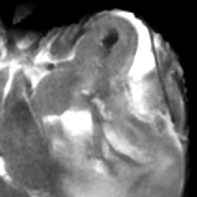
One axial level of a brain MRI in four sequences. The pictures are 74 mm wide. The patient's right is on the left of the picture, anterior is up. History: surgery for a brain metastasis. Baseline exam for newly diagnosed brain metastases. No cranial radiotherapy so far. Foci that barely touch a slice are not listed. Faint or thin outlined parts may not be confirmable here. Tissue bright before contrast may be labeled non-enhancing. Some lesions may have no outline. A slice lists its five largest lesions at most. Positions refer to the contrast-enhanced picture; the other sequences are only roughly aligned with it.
T2-weighted image.
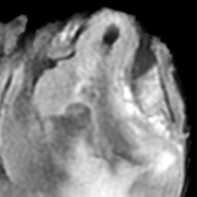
FLAIR image.
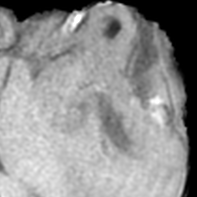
Pre-contrast T1-weighted image.
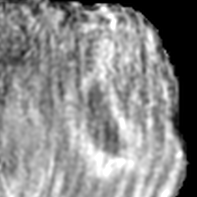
Contrast-enhanced T1-weighted image.
Postoperative cavity in the left temporal lobe, 26 × 13 mm. T2/FLAIR-bright signal of 50 × 31 mm, edema or treatment change, borders it. Enhancing tissue at the cavity margin, 46 × 30 mm in two parts, lies in the left cerebral hemisphere. A rim of enhancement surrounds a non-enhancing core. It lies within the bright signal around the cavity.